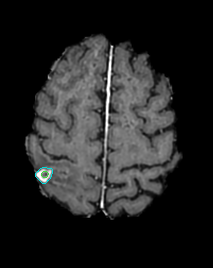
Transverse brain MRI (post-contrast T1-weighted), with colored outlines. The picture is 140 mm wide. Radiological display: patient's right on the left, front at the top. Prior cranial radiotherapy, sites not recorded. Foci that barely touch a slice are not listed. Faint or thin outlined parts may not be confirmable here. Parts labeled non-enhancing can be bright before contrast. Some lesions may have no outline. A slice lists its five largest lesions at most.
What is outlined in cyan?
In the right parietal lobe there is an enhancing metastasis, 12 × 10 mm. Its center does not enhance.
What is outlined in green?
The non-enhancing core, 4 mm.